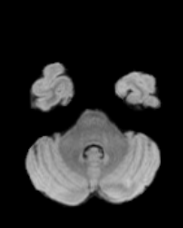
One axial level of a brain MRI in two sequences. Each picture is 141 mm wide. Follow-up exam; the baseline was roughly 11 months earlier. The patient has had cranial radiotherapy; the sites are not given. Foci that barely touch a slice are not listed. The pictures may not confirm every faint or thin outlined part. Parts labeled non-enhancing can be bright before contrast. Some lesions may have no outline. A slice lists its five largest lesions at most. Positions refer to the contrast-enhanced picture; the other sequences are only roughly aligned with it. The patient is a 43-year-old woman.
T2 FLAIR image.
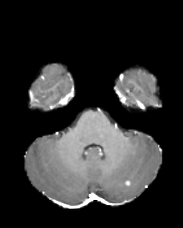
Contrast-enhanced T1-weighted image.
- There is an enhancing nodule in the left cerebellar hemisphere, measuring 6 × 6 mm.